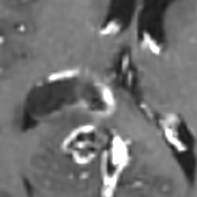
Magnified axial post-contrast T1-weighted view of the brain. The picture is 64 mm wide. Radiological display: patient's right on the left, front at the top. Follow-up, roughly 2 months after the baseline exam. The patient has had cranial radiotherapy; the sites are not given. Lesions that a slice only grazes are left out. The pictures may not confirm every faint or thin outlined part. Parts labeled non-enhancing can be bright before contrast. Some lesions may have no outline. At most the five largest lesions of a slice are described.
There is a surgical cavity in the right cerebral hemisphere, 21 × 13 mm on this slice. Postoperative cavity in the right cerebral hemisphere, 6 × 5 mm. In the right cerebral hemisphere there is enhancement along the surgical cavity, 32 × 21 mm.